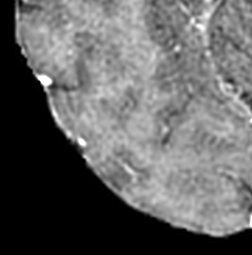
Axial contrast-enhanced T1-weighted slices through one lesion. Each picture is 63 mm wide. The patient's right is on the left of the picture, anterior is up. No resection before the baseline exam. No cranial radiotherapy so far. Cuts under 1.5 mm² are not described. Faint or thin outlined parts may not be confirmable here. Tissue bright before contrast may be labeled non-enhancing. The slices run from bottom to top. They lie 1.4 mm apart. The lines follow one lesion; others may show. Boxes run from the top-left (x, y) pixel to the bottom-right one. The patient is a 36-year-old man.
Slice 1: the lesion has no outline here.
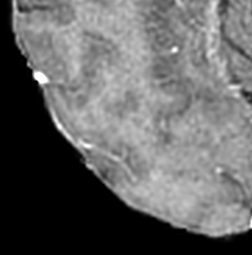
Slice 2: 2 mm, faint, box (189, 169) to (197, 175).
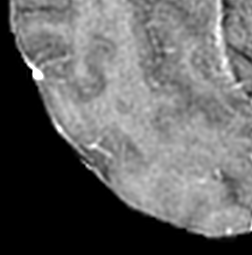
Slice 3: 4 mm, with a part labeled non-enhancing, box (184, 167) to (198, 178).
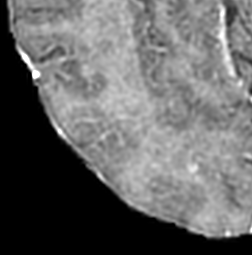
Slice 4: 4 mm, with a part labeled non-enhancing, box (184, 167) to (200, 181).
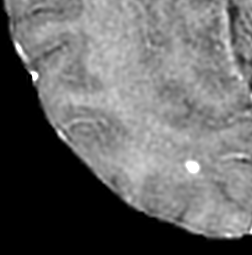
Slice 5: 5 × 5 mm, with a part labeled non-enhancing, box (183, 158) to (201, 178).
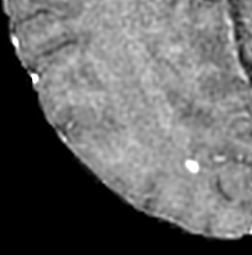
Slice 6: 6 × 4 mm, box (183, 158) to (200, 178).
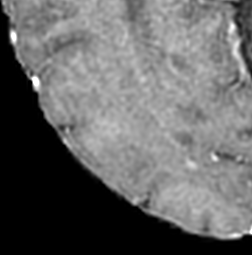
Slice 7: 5 × 4 mm, faint, box (184, 161) to (198, 178).
- The images show a lesion near the tentorium on the right.
- It measures 6 × 4 mm in the axial plane and 8 mm in total height, with a volume of 0.08 mL.
- The part labeled non-enhancing makes up 65% of its volume.